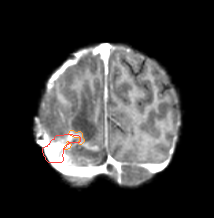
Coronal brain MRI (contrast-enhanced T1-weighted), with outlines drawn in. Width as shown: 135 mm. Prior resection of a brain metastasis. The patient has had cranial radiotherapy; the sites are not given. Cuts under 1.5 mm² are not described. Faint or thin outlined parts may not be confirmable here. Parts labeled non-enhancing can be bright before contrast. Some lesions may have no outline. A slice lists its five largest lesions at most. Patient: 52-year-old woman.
Orange: tumor; red: surgical cavity.
- There is a surgical cavity near the tentorium on the right, 26 × 15 mm on this slice.
- Enhancement along the surgical cavity, 15 mm from end to end in two parts, lies over the right cerebral hemisphere.